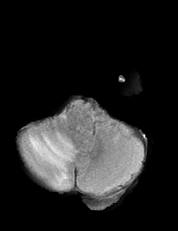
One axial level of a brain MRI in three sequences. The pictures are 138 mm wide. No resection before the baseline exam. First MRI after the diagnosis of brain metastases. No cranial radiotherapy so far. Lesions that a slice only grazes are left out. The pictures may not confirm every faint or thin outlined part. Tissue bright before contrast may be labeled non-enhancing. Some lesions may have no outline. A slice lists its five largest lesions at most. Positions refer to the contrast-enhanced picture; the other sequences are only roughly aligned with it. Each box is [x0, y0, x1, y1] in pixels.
FLAIR image.
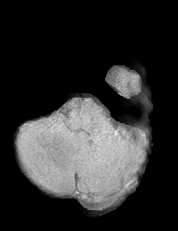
Pre-contrast T1-weighted image.
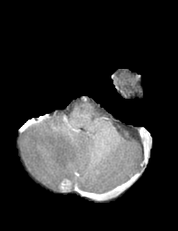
T1-weighted post-gadolinium image.
Findings: An enhancing nodule in the right cerebellar hemisphere measures 12 × 10 mm. Bright T2/FLAIR signal (edema) of 47 × 32 mm surrounds it. In the picture: box [58, 178, 72, 192]. A lesion, 3 mm, lies in the left cerebellar hemisphere. Its enhancement is faint at this level. Position: box [96, 170, 100, 174].
Impression: Multiple brain metastases.